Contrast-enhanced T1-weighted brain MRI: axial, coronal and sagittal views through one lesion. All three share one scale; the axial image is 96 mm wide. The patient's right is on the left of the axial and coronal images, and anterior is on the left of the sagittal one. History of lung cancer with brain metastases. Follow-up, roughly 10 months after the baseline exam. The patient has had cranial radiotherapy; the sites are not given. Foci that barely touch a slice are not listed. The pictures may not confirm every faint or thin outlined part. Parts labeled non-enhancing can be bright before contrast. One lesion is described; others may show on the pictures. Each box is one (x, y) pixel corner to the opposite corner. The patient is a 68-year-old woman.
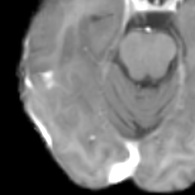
Axial: 9 × 7 mm, box (40, 71) to (53, 88).
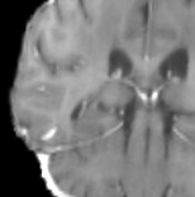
Coronal: 10 × 5 mm, box (40, 128) to (57, 141).
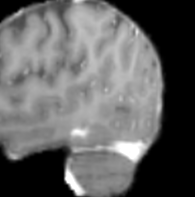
Sagittal: 10 × 6 mm, box (71, 126) to (90, 136).
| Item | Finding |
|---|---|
| Lesion | enhancement along the surgical cavity in the right temporal lobe |
| Size | 9 mm in the axial plane and 8 mm in height, 0.19 mL |